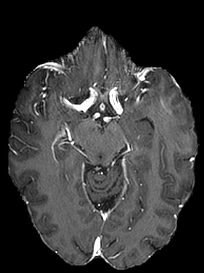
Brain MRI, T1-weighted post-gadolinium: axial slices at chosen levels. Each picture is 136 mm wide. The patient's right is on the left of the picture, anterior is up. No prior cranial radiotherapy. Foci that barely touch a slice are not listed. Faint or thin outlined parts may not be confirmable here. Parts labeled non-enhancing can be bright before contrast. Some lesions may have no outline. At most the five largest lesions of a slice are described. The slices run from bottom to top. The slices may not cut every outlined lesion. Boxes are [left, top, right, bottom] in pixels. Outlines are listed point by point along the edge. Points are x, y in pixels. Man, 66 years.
Slice 1: No metastasis is outlined at this level.
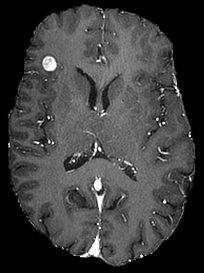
Slice 2: Enhancing nodule in the right frontal lobe, 12 × 11 mm.
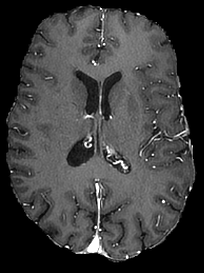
Slice 3: No metastasis recorded here.
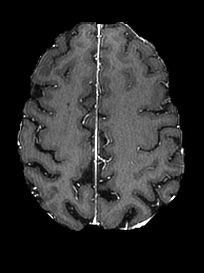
Slice 4: No metastasis recorded here.
A single metastasis is outlined in the right frontal lobe: 12 × 11 mm, 0.57 mL.